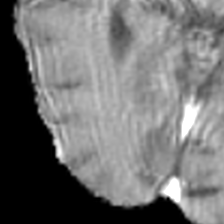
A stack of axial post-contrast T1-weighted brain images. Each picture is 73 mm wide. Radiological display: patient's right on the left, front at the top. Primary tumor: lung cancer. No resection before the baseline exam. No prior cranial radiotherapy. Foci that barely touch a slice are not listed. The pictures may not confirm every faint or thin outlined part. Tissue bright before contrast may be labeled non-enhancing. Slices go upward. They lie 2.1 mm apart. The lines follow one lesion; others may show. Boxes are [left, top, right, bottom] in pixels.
Slice 1: the lesion has no outline here.
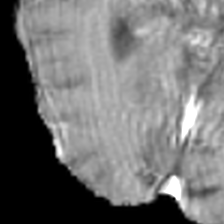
Slice 2: 5 × 3 mm, box [60, 123, 68, 137].
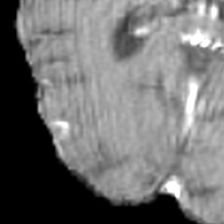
Slice 3: 7 × 5 mm, box [52, 118, 70, 137].
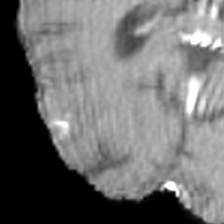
Slice 4: 9 × 7 mm in two parts, parts at box [51, 118, 71, 139] and box [64, 113, 70, 118].
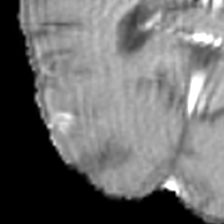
Slice 5: 8 × 7 mm, box [53, 113, 75, 132].
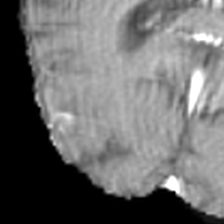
Slice 6: 7 × 6 mm in two parts, parts at box [53, 113, 75, 124] and box [60, 125, 64, 132].
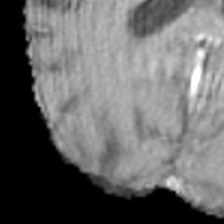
Slice 7: the lesion has no outline here.
Findings: The images show a metastasis in the right parieto-occipital region. Overall size: 9 × 7 mm axially, 11 mm craniocaudally; volume 0.23 mL.